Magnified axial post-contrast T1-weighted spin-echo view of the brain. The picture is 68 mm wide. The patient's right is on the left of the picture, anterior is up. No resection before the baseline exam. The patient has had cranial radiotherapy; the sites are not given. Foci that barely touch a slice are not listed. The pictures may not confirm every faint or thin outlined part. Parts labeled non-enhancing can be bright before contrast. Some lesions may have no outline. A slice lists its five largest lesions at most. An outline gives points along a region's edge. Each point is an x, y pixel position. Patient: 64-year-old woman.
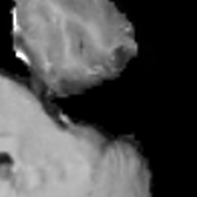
Findings: There is a surgical cavity in the left temporal lobe, 16 × 8 mm on this slice. Position: outline 117,48 130,50 133,54 140,56 143,66 154,70 155,74 148,77 129,76 120,66 117,66 115,60.
Impression: Surgical cavity.